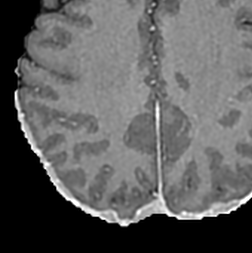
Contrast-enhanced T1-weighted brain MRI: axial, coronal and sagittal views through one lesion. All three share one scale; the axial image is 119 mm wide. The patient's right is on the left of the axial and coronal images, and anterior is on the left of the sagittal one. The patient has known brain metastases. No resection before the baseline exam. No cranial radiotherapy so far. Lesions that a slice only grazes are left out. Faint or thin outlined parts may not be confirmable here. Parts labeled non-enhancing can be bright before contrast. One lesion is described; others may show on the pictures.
Axial: 84 mm long and up to 6 mm thick.
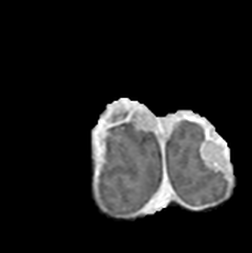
Coronal: 42 mm long and up to 7 mm thick.
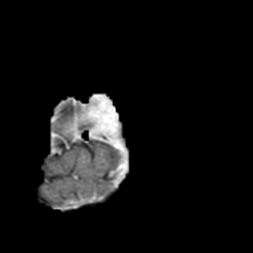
Sagittal: 32 × 21 mm.
The images show a sheet-like enhancing lesion over the right parieto-occipital region. It extends over 84 mm in the axial plane and 71 mm in height; volume 10 mL.